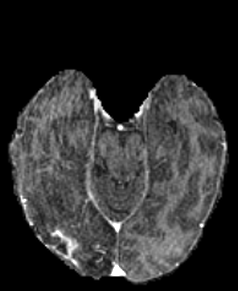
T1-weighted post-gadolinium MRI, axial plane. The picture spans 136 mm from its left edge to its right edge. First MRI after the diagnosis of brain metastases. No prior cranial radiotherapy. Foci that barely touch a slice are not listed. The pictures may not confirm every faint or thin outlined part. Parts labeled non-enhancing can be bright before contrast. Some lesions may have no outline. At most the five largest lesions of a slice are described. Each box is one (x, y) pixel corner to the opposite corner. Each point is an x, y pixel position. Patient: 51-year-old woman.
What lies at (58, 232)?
There is enhancing tissue at the cavity margin in the right temporo-occipital region, measuring 12 mm long and up to 5 mm thick.
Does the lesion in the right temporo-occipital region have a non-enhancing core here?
No non-enhancing core is outlined in it.
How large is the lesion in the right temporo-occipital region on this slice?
About 12 mm long and up to 5 mm thick.